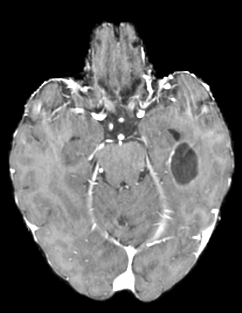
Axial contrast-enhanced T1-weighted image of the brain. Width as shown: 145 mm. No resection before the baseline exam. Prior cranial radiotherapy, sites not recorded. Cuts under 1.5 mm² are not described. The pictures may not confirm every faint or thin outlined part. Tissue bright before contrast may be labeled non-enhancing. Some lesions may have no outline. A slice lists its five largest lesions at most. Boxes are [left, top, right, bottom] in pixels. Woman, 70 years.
In the left temporal lobe there is a largely non-enhancing lesion, 29 × 22 mm. Location in the picture: box [166, 142, 201, 190].